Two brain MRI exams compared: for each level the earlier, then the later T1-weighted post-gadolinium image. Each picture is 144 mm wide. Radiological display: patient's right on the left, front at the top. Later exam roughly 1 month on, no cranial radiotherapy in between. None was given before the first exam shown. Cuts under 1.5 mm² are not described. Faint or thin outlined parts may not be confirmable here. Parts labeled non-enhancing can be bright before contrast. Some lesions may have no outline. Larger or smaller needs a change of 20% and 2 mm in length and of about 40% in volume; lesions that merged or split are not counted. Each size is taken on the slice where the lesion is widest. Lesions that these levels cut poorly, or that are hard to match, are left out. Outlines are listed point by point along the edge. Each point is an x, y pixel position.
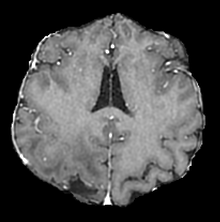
Level 1, earlier: enhancement along the surgical cavity in the right frontoparietal region, 10 mm, faint, outline 82,179 84,179 86,181 88,181 93,185 92,187 89,187 85,185.
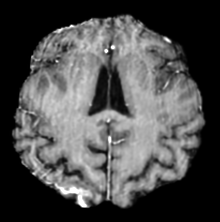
Level 1, later: the enhancing tissue at the cavity margin in the right frontoparietal region is no longer outlined (previously 10 mm).
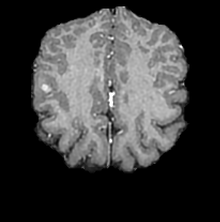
Level 2, earlier: lesion in the right frontal lobe, 8 mm, outline 43,83 48,84 49,86 51,88 52,88 50,93 45,93 40,88.
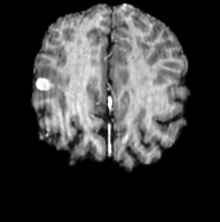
Level 2, later: the lesion in the right frontal lobe has grown from 8 to 12 mm, outline 39,78 48,79 51,86 48,91 41,91 36,89 35,82.
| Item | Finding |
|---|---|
| Changes | one larger, one no longer outlined |